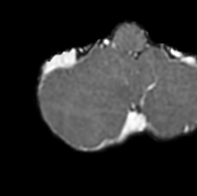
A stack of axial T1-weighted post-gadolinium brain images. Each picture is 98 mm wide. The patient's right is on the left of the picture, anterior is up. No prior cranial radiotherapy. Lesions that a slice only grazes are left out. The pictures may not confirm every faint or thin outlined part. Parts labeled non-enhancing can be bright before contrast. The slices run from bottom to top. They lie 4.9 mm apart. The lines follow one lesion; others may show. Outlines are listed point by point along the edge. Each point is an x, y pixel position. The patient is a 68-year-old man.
Slice 1: the lesion has no outline here.
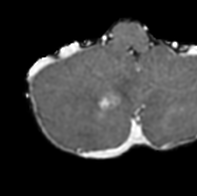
Slice 2: 15 × 9 mm in two parts, parts at outline 101,113 104,114 104,117 99,118 98,115 and outline 108,91 120,95 122,102 117,107 103,111 100,106 101,98.
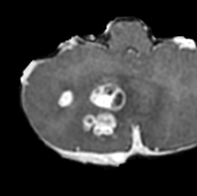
Slice 3: 30 × 20 mm, outline 106,81 116,82 124,90 126,103 115,115 118,120 115,133 118,138 104,136 105,140 101,140 91,131 83,129 83,117 97,110 90,103 90,93 97,84.
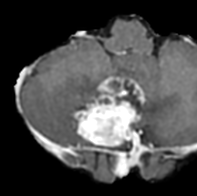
Slice 4: 40 × 33 mm, with a non-enhancing core, outline 111,74 134,78 146,93 146,103 139,111 144,119 131,127 131,140 103,147 76,134 73,112 84,109 87,96.
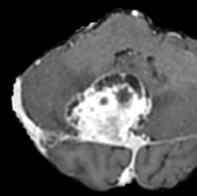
Slice 5: 46 × 38 mm, with a non-enhancing core, outline 111,69 136,73 154,93 143,131 132,130 123,146 83,140 63,118 68,99.
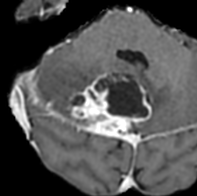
Slice 6: 43 × 33 mm, with a non-enhancing core, outline 115,73 131,74 143,84 146,94 153,96 153,115 113,138 95,133 89,122 73,118 67,108 69,98 99,75.
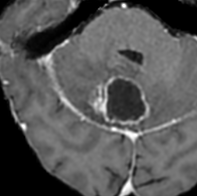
Slice 7: 30 × 25 mm, with a non-enhancing core, outline 117,76 129,77 143,88 150,114 138,125 110,124 92,108 97,86.
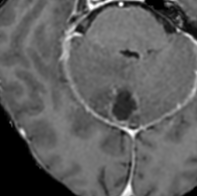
Slice 8: 20 × 16 mm, with a non-enhancing core, outline 119,85 139,97 139,112 125,124 114,120 108,109 111,92.
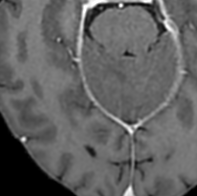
Slice 9: the lesion has no outline here.
- The images show a metastasis in the medial cerebellum, mostly on the right.
- It measures 46 × 38 mm in the axial plane and 34 mm in total height, with a volume of 21 mL.
- The non-enhancing core makes up 29% of its volume.